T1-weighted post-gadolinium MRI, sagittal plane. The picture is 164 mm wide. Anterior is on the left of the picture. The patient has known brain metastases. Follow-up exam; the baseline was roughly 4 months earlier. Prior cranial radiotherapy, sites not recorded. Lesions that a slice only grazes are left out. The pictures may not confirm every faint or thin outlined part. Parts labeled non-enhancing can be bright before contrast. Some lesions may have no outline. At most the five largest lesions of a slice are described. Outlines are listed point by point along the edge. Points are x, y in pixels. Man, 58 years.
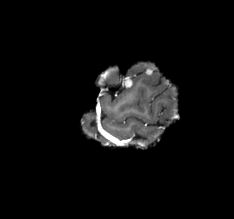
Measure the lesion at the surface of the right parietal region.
About 7 × 5 mm.
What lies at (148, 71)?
At the surface of the right parietal region there is a metastasis, 7 × 5 mm.